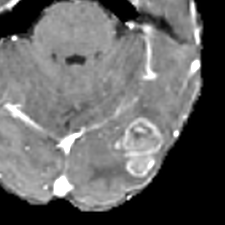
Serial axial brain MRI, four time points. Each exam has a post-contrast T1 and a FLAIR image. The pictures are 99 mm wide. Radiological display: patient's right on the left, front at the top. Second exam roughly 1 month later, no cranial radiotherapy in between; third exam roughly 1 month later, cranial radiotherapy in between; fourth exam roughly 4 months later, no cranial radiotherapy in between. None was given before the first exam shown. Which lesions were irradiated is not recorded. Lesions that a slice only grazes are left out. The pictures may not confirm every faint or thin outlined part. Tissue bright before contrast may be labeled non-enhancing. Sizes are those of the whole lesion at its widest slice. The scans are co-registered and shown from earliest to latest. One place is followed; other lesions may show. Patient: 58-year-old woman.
First exam: 29 × 23 mm, 6.8 mL.
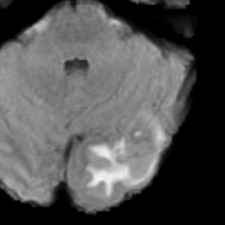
First exam, FLAIR: edema 30 × 23 mm at this level, 29 mL in all.
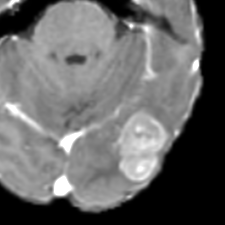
Second exam: 35 × 27 mm, 11 mL.
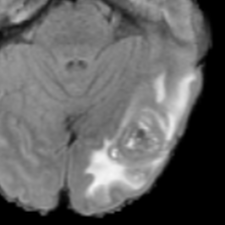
Second exam, FLAIR: edema 44 × 26 mm at this level, 29 mL in all.
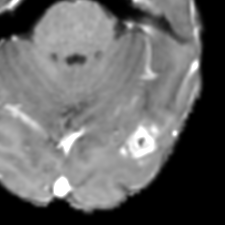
Third exam: 22 × 16 mm, 2.1 mL.
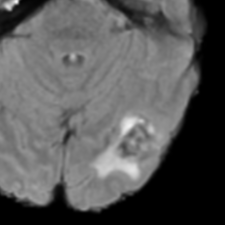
Third exam, FLAIR: edema 32 × 21 mm at this level, 6.9 mL in all.
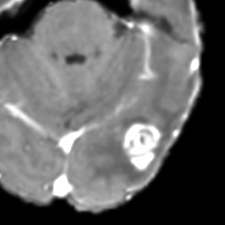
Fourth exam: 22 × 17 mm, 3.0 mL.
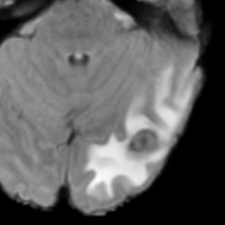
Fourth exam, FLAIR: edema 70 × 29 mm at this level, 39 mL in all.
The images follow a lesion near the tentorium on the left. On the second exam, it measures 35 mm, previously 29 mm (volume 6.8 to 11 mL). On the third exam, it has shrunk from 35 to 22 mm (volume 11 to 2.1 mL). On the fourth exam, it measures 22 mm against 22 mm before (volume 2.1 to 3.0 mL).